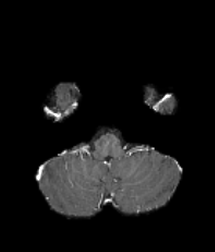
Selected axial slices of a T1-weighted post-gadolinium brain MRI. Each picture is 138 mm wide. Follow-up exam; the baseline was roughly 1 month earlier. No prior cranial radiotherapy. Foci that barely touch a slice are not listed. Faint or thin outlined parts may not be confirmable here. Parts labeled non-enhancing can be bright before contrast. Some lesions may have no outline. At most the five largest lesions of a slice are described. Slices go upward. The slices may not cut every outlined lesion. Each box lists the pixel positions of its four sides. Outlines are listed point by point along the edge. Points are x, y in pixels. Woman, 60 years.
Slice 1: No metastasis is outlined at this level.
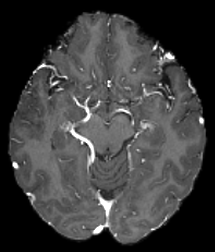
Slice 2: No metastasis is outlined at this level.
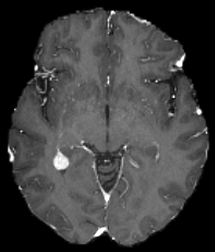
Slice 3: Enhancing lesion in the right cerebral hemisphere, 14 × 11 mm, box left=53, top=150, right=70, bottom=171.
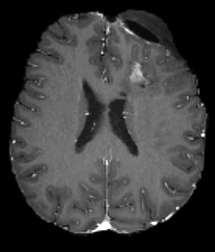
Slice 4: Surgical cavity in the left frontal lobe, 21 × 18 mm; box left=124, top=60, right=149, bottom=92.
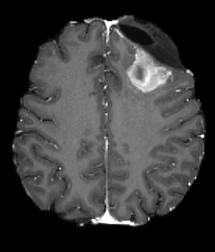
Slice 5: Surgical cavity in the left frontal lobe, 30 × 28 mm; box left=123, top=54, right=168, bottom=98.
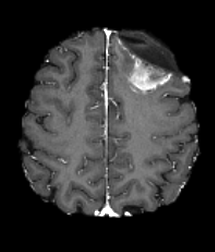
Slice 6: Enhancement along the surgical cavity in the left frontal lobe, 29 × 23 mm in four parts, largest parts at outline (130, 70) (133, 70) (133, 73) (131, 74) (131, 81) (128, 82) (127, 78) (130, 76) and box left=134, top=59, right=138, bottom=65 and outline (168, 73) (171, 73) (171, 80) (170, 81) (169, 81) (166, 84) (161, 85) (160, 87) (158, 87) (156, 90) (154, 91) (148, 91) (146, 94) (144, 94) (144, 91) (147, 90) (148, 88) (152, 85) (158, 84) (159, 82) (161, 82) (163, 80) (163, 78) (165, 77); surgical cavity in the left frontal lobe, 24 × 20 mm; box left=131, top=60, right=167, bottom=92.
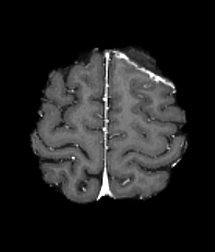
Slice 7: Enhancing tissue at the cavity margin in the left frontal lobe, 9 × 5 mm, box left=149, top=73, right=162, bottom=82.
A single metastasis is outlined in the right cerebral hemisphere: 14 × 11 mm, 0.62 mL. Surgical cavity in the left frontal lobe, 30 × 28 mm, with 1.1 mL of enhancing tissue at its margin.